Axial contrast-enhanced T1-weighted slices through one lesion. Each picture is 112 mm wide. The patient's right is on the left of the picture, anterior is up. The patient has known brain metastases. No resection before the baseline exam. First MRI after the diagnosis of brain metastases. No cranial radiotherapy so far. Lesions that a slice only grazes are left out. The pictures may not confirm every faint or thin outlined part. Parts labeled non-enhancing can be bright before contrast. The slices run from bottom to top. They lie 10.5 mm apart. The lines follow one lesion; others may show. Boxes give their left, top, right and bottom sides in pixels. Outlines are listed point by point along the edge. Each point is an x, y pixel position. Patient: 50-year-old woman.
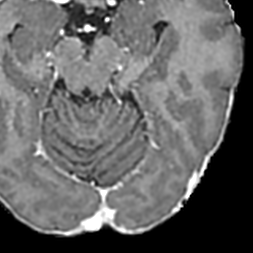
Slice 1: the lesion has no outline here.
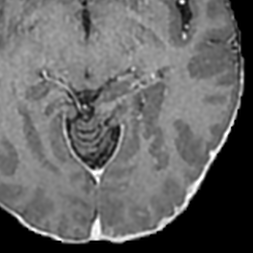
Slice 2: 54 mm long and up to 4 mm thick, outline (209, 152) (218, 153) (209, 166) (204, 180) (201, 182) (196, 193) (190, 199) (188, 207) (161, 231) (150, 236) (142, 236) (133, 239) (134, 234) (141, 231) (150, 231) (158, 227) (162, 219) (168, 218) (178, 210) (185, 201) (187, 188) (199, 178) (204, 169) (204, 165) (209, 160).
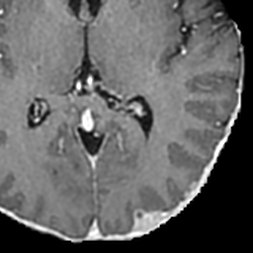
Slice 3: 85 mm long and up to 10 mm thick, outline (239, 94) (241, 111) (201, 191) (180, 214) (172, 217) (155, 231) (151, 231) (146, 235) (134, 238) (130, 241) (115, 241) (113, 239) (114, 235) (123, 236) (133, 229) (133, 212) (137, 210) (169, 212) (185, 199) (185, 192) (191, 190) (190, 184) (193, 181) (198, 182) (201, 179) (204, 168) (212, 160) (215, 149) (223, 139) (225, 135) (225, 126) (239, 101).
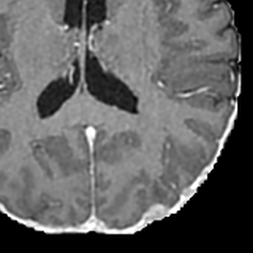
Slice 4: 74 mm long and up to 7 mm thick, outline (237, 108) (238, 111) (233, 129) (228, 134) (225, 145) (220, 152) (220, 156) (217, 158) (217, 162) (207, 179) (198, 187) (196, 193) (175, 214) (163, 220) (155, 220) (135, 234) (124, 234) (123, 229) (131, 228) (137, 224) (142, 216) (154, 204) (162, 204) (166, 210) (168, 210) (180, 200) (180, 194) (191, 186) (204, 168) (211, 163) (217, 153) (220, 139) (228, 126) (228, 120).
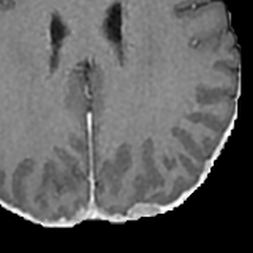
Slice 5: 82 mm from end to end in two parts, parts at outline (236, 102) (238, 117) (234, 123) (234, 128) (225, 144) (225, 148) (214, 161) (207, 179) (201, 186) (179, 207) (171, 211) (158, 214) (155, 217) (142, 217) (139, 220) (117, 223) (117, 214) (124, 216) (135, 204) (161, 204) (164, 206) (171, 204) (199, 181) (206, 161) (212, 157) (231, 123) (236, 110) and box left=237, top=83, right=241, bottom=96.
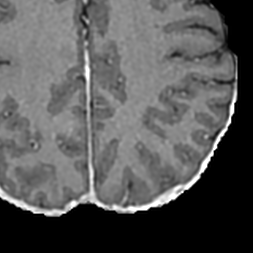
Slice 6: 75 mm from end to end in three parts, parts at box left=109, top=204, right=126, bottom=213 and outline (228, 119) (231, 119) (231, 125) (228, 127) (228, 131) (220, 138) (214, 156) (201, 174) (201, 179) (192, 188) (188, 190) (180, 189) (177, 192) (178, 194) (182, 192) (180, 196) (162, 207) (130, 213) (130, 206) (140, 207) (150, 204) (160, 196) (167, 195) (176, 186) (184, 185) (192, 180) (201, 169) (203, 161) (212, 150) (217, 136) (224, 129) and outline (235, 96) (238, 99) (234, 105) (234, 114) (231, 116) (231, 112) (229, 107) (233, 102) (233, 97).
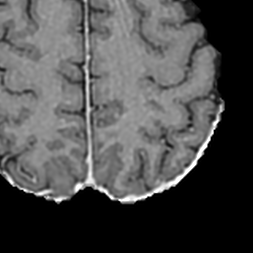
Slice 7: 63 mm from end to end in three parts, parts at outline (210, 137) (204, 155) (196, 162) (196, 166) (175, 187) (161, 193) (155, 193) (153, 196) (144, 200) (139, 200) (134, 204) (122, 204) (119, 200) (129, 195) (144, 196) (147, 193) (152, 193) (154, 189) (159, 188) (163, 183) (171, 182) (176, 180) (180, 175) (184, 175) (185, 170) (193, 160) (196, 159) (196, 154) and outline (220, 115) (220, 121) (217, 125) (217, 127) (216, 128) (214, 127) (215, 121) (218, 119) and box left=220, top=104, right=225, bottom=112.
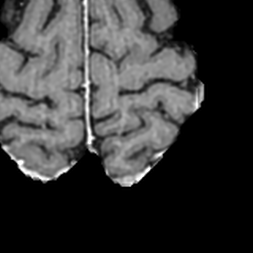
Slice 8: 17 mm long and up to 5 mm thick, outline (148, 168) (150, 170) (138, 183) (131, 187) (122, 187) (114, 183) (115, 179) (121, 179) (127, 175) (136, 177).
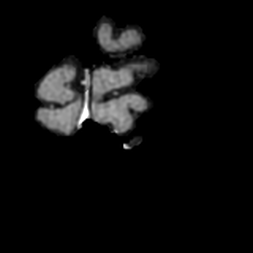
Slice 9: the lesion has no outline here.
- The images show a thin, surface-based enhancing metastasis over the left cerebral hemisphere.
- It extends over 85 mm in the axial plane and 75 mm in height; volume 13 mL.